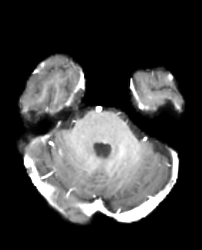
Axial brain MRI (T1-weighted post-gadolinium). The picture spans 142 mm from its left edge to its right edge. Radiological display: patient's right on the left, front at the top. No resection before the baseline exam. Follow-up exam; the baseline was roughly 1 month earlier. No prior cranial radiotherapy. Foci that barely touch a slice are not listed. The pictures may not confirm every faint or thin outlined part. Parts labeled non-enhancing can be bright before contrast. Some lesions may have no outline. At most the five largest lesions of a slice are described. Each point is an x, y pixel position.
{"lesion 1": "enhancing metastasis in the right posterior fossa, 7 × 4 mm; (60, 151)"}